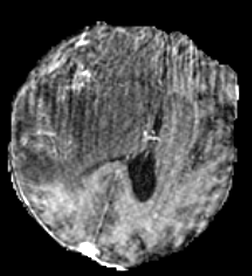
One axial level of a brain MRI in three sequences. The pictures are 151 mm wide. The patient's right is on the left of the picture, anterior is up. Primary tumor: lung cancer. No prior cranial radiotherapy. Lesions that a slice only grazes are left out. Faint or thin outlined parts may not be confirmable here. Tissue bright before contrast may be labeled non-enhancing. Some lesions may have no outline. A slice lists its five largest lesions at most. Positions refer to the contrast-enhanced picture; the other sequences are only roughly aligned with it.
Contrast-enhanced T1-weighted image.
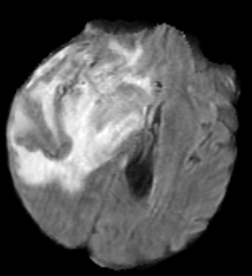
FLAIR image.
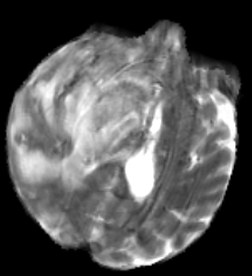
T2-weighted image.
Findings: Postoperative cavity in the right cerebral hemisphere, 33 × 21 mm. T2/FLAIR-bright signal of 109 × 68 mm, edema or treatment change, borders it.
Impression: Surgical cavity.